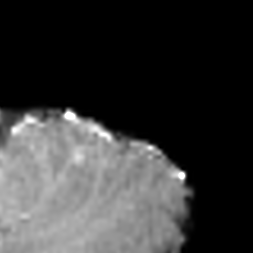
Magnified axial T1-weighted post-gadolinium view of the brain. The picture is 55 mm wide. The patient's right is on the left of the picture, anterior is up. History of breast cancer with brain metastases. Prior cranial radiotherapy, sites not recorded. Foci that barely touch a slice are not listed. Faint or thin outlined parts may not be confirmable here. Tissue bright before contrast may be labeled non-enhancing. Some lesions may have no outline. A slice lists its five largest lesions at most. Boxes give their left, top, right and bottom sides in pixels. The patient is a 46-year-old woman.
Findings: A faint lesion, 5 mm, lies in the left cerebellar hemisphere. Location in the picture: box left=72, top=145, right=85, bottom=165.
Impression: Poorly enhancing lesion in the left cerebellar hemisphere.